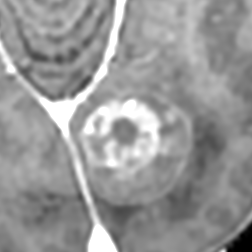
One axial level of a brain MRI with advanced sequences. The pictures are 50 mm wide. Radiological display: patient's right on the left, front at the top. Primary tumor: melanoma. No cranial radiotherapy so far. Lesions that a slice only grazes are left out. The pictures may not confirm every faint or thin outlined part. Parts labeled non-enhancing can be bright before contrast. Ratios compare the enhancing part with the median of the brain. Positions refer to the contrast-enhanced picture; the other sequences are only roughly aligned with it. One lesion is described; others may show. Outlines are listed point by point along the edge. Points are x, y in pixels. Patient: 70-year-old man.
Contrast-enhanced T1-weighted image.
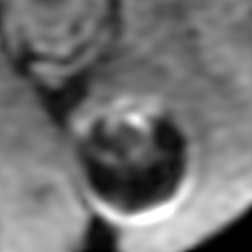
Diffusion-weighted image.
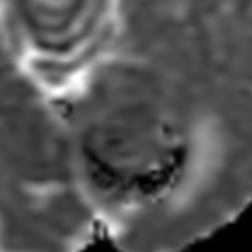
ADC map.
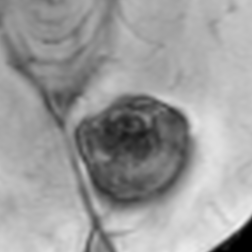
Susceptibility-weighted image.
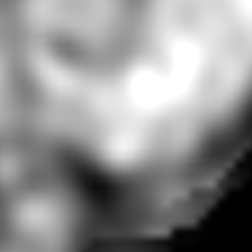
ASL perfusion image.
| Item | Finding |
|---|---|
| Lesion | enhancing lesion in the left cerebral hemisphere, 25 × 22 mm, partly non-enhancing; outline 125,89 164,91 195,134 170,190 148,205 135,201 156,189 119,205 99,195 79,140 90,108 |
| ADC | ratio 0.9 |
| Perfusion | ratio 3.0 |